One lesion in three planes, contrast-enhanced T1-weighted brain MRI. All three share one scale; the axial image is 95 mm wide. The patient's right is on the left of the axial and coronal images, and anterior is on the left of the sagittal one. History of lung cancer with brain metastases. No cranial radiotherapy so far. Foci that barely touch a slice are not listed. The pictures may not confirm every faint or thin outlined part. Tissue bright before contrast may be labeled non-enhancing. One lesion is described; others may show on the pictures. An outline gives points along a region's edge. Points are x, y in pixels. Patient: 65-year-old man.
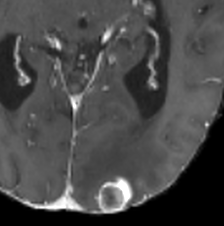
Axial: 18 × 15 mm, outline 116,177 126,178 133,188 133,196 126,210 119,214 102,214 96,207 95,196 100,186.
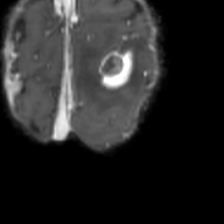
Coronal: 20 × 15 mm, outline 112,49 131,49 134,55 133,72 126,85 118,89 101,86 97,70 101,58.
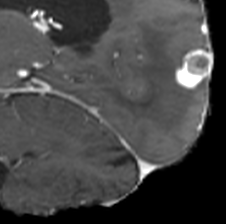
Sagittal: 20 × 15 mm, outline 191,49 206,49 212,52 214,54 214,70 210,74 210,79 203,80 194,89 187,89 177,85 175,70 182,64 182,58.
Findings: There is an enhancing metastasis in the left parieto-occipital region. Overall size: 18 × 15 mm axially, 17 mm craniocaudally; volume 2.1 mL. About 15% of the lesion does not enhance.